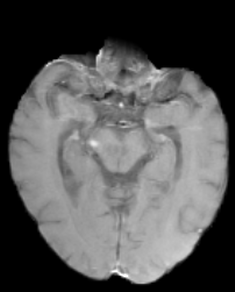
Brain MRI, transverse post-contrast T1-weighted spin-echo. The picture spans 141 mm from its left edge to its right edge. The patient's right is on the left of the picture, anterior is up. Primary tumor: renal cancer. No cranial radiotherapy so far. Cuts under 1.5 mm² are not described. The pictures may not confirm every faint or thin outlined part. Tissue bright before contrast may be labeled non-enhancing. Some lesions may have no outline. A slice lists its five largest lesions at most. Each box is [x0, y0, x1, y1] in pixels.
- There is an enhancing lesion in the right cerebral hemisphere, measuring 7 × 5 mm. In the picture: box [87, 139, 98, 148].